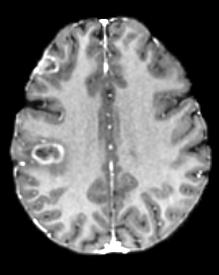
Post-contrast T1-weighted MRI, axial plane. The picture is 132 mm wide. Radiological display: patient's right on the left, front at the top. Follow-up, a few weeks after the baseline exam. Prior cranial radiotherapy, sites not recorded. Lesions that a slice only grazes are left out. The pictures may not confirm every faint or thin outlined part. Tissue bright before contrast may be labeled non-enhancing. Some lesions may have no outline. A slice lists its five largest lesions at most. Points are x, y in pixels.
Three metastases lie at this level. An enhancing metastasis, 3 mm, lies in the right frontal region. In the picture: (18, 120). An enhancing mass, 20 × 16 mm, lies in the right frontoparietal region. It is ring-enhancing. In the picture: (46, 152). There is a metastatic lesion in the right frontal lobe, measuring 16 × 14 mm. Its center does not enhance. Position: (48, 64).